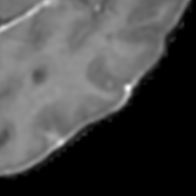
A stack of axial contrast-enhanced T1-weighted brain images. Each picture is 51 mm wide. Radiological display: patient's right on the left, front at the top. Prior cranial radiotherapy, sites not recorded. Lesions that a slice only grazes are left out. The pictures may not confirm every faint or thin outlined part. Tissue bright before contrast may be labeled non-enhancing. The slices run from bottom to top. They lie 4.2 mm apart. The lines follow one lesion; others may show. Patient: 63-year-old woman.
Slice 1: the lesion has no outline here.
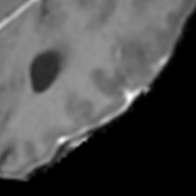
Slice 2: 5 mm.
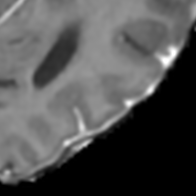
Slice 3: 34 mm from end to end in four parts.
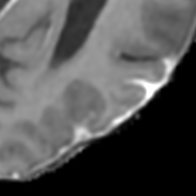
Slice 4: 33 mm from end to end in four parts.
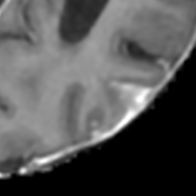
Slice 5: 20 mm long and up to 4 mm thick.
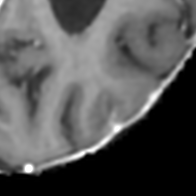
Slice 6: 21 mm from end to end in two parts.
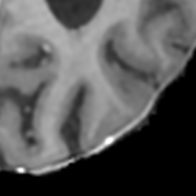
Slice 7: the lesion has no outline here.
Findings: The images show a sheet-like enhancing lesion over the left parieto-occipital region. It extends over 34 mm in the axial plane and 24 mm in height; volume 0.68 mL.